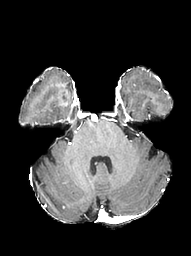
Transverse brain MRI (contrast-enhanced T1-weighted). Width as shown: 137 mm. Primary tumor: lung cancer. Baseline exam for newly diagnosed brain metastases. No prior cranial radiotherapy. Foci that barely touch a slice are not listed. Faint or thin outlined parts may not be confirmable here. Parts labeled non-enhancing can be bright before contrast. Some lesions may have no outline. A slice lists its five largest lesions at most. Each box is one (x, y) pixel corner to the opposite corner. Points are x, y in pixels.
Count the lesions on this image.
One: 3 mm in the right cerebellar hemisphere.
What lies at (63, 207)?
An enhancing nodule in the right cerebellar hemisphere measures 3 mm.